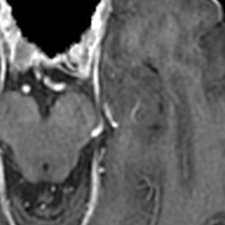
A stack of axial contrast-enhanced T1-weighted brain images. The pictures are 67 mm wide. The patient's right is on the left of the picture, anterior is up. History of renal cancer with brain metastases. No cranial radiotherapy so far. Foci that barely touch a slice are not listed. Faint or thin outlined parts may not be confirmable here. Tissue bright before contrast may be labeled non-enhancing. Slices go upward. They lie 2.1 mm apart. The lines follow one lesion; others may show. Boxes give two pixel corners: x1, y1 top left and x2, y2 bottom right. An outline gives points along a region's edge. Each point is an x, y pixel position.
Slice 1: the lesion has no outline here.
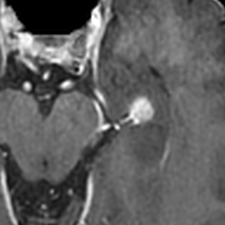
Slice 2: 9 × 9 mm, outline 134,96 149,96 153,102 157,112 148,124 134,124 129,119 127,103.
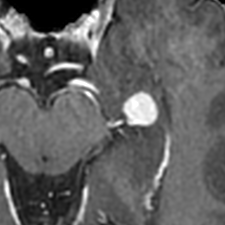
Slice 3: 12 × 12 mm, outline 140,88 157,101 160,112 151,127 127,124 122,114 122,101.
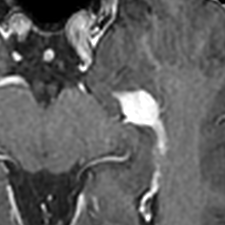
Slice 4: 14 × 11 mm, outline 135,89 145,89 157,101 160,109 157,124 132,124 123,116 118,97.
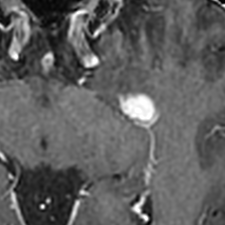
Slice 5: 12 × 9 mm, outline 141,93 150,96 157,108 157,119 151,127 136,124 119,105 123,96.
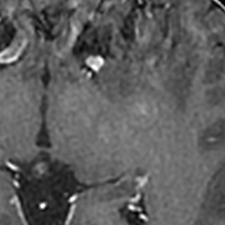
Slice 6: 3 mm, faint, box x1=138 y1=103 x2=146 y2=113.
- The images show an enhancing metastasis in the left cerebral hemisphere.
- Overall size: 14 × 11 mm axially, 10 mm craniocaudally; volume 0.70 mL.